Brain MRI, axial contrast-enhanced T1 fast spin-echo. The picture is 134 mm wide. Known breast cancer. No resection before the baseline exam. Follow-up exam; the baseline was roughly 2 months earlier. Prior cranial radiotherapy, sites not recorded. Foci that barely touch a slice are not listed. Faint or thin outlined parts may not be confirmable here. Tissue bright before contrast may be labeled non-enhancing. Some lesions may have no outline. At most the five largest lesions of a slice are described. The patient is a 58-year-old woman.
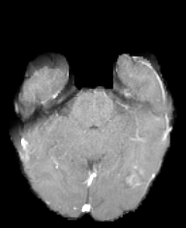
{"lesion 1": "metastasis near the tentorium on the left, 21 × 15 mm in two parts, with a part labeled non-enhancing"}